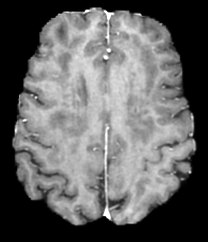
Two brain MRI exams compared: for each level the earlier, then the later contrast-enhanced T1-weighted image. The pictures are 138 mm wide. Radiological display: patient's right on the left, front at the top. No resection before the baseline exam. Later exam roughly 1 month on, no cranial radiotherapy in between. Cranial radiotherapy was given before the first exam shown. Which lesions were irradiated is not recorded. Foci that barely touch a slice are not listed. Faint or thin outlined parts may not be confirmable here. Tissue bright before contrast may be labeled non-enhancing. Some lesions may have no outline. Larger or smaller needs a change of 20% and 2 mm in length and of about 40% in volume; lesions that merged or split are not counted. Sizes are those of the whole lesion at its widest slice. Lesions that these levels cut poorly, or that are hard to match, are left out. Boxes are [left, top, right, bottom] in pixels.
Level 1, earlier: lesion in the left frontal lobe, 3 mm, box [152, 46, 155, 50].
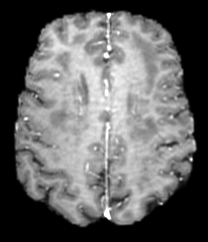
Level 1, later: the lesion in the left frontal lobe is no longer outlined (previously 3 mm).
Findings: Among the lesions described: one no longer outlined.
Impression: Lesion in the left frontal lobe: no longer outlined.